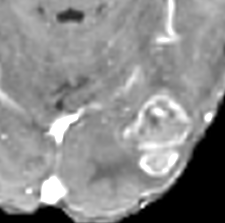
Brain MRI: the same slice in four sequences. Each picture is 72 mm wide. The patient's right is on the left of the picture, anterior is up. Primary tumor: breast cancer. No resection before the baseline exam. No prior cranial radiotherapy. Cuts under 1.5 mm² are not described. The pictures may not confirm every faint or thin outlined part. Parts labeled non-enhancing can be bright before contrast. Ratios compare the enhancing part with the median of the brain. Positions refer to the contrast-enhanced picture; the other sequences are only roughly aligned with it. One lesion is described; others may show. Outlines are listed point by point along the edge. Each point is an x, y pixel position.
Contrast-enhanced T1-weighted image.
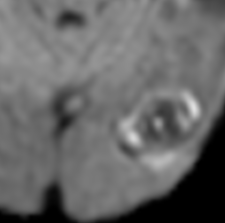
Diffusion-weighted image.
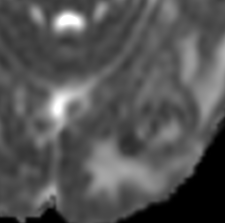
ADC map.
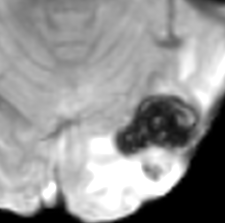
Susceptibility-weighted image.
An enhancing lesion, 29 × 24 mm, lies near the tentorium on the left. It is partly non-enhancing. In the picture: outline (157, 89) (171, 89) (193, 124) (193, 134) (178, 152) (176, 168) (164, 178) (151, 178) (141, 169) (139, 153) (130, 141) (119, 146) (119, 131). The ADC of the enhancing part is about 1.1 times that of brain.